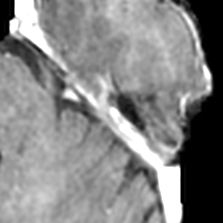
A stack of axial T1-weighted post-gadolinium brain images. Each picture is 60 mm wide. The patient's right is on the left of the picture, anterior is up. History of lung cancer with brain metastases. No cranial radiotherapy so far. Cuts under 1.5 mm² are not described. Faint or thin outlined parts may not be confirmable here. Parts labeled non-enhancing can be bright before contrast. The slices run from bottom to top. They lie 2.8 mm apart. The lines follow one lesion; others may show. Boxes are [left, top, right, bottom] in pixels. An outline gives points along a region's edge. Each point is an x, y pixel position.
Slice 1: the lesion has no outline here.
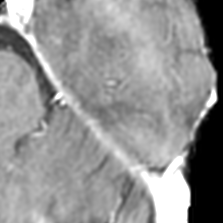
Slice 2: 4 mm, faint, box [99, 88, 114, 102].
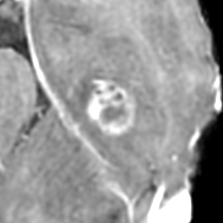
Slice 3: 16 × 13 mm, outline 97,82 126,87 134,97 139,111 127,134 111,137 87,116.
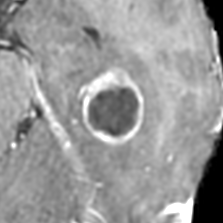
Slice 4: 22 × 18 mm, with a non-enhancing core, outline 115,65 147,95 147,122 132,141 112,149 91,137 79,104 86,84.
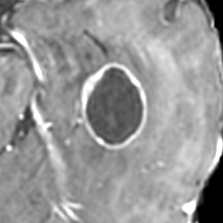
Slice 5: 24 × 19 mm, with a non-enhancing core, outline 105,61 127,64 150,95 147,132 119,152 101,149 79,123 79,88.
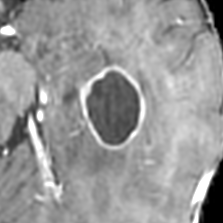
Slice 6: 23 × 19 mm, with a non-enhancing core, outline 104,64 125,64 150,98 142,137 119,152 92,141 79,118 79,88.
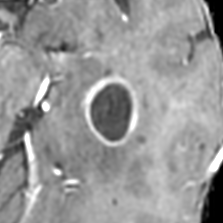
Slice 7: 20 × 17 mm, with a non-enhancing core, outline 116,72 142,92 142,124 130,144 108,150 90,135 79,103 97,77.
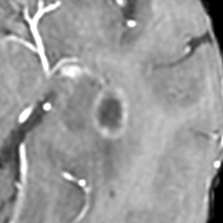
Slice 8: 15 × 12 mm, with a non-enhancing core, outline 104,86 126,88 133,102 128,134 119,141 102,138 91,124 91,100.
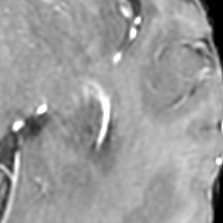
Slice 9: the lesion has no outline here.
{"lesion": "centrally non-enhancing metastasis in the left temporal lobe", "size": "24 × 19 mm axial, 19 mm high, 4.1 mL", "non-enhancing core": "48%"}